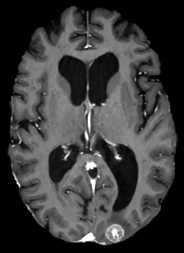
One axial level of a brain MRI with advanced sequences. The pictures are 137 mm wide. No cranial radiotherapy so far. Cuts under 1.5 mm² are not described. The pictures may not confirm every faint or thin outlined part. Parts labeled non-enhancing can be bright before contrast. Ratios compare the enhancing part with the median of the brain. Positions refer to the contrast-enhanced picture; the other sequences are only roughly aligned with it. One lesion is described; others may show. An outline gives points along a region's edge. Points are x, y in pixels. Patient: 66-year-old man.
Post-contrast T1-weighted image.
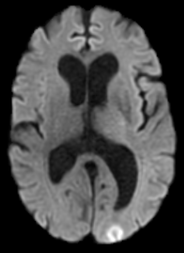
Diffusion-weighted image.
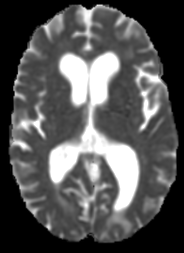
ADC map.
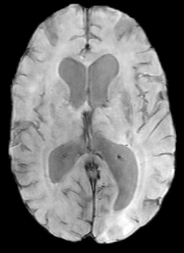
Susceptibility-weighted image.
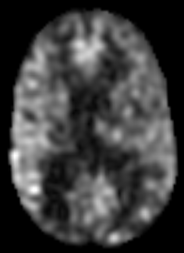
Arterial spin labeling perfusion image.
A metastatic lesion in the left occipital lobe measures 16 × 15 mm. In the picture: outline 113,223 121,225 125,229 123,239 114,244 105,238 106,228. The ADC of the enhancing part is about 1.1 times that of brain. There is no marked susceptibility signal loss in it. The ASL signal of the enhancing part is about 1.1 times that of brain.